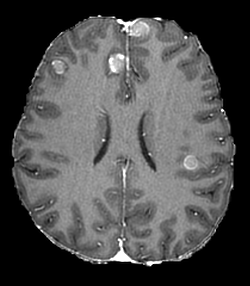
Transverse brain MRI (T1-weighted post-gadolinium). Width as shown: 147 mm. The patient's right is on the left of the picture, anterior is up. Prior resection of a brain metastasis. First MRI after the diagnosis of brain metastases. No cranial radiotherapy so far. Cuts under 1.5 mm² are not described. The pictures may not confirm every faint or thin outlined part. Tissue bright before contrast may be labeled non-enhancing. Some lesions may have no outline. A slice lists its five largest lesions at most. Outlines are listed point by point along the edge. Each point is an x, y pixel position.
Four lesions are outlined on this slice. There is an enhancing lesion in the right frontal lobe, measuring 10 × 8 mm. Location in the picture: outline (55, 59) (60, 59) (64, 62) (65, 69) (64, 74) (62, 75) (56, 74) (51, 66) (51, 62). A metastasis, 14 × 10 mm, lies in the right frontal lobe. Position: outline (117, 52) (122, 53) (125, 56) (125, 60) (123, 62) (122, 70) (118, 74) (112, 74) (108, 64) (108, 59) (112, 54). In the left frontal lobe there is an enhancing metastasis, 12 × 10 mm. Location in the picture: outline (140, 20) (149, 24) (150, 32) (146, 36) (137, 38) (131, 34) (131, 29) (133, 25). There is an enhancing metastasis in the left frontoparietal region, measuring 10 × 9 mm. Location in the picture: outline (186, 155) (192, 155) (197, 159) (198, 167) (196, 170) (189, 171) (183, 166).